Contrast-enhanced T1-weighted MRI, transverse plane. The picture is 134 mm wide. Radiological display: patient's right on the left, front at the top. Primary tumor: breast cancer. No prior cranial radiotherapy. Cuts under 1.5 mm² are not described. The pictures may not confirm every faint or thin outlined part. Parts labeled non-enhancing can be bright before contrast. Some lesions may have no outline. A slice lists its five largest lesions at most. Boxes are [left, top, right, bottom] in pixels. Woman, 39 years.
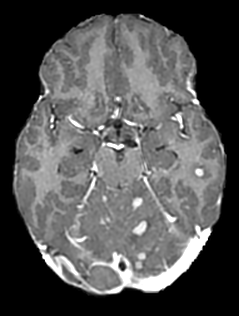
- Six metastases lie at this level.
- An enhancing nodule in the right medial cerebellum measures 6 × 3 mm. Location in the picture: box [101, 218, 110, 224].
- An enhancing nodule in the left medial cerebellum measures 8 × 7 mm. Position: box [131, 196, 143, 210].
- An enhancing metastasis, 26 × 10 mm in three parts, lies in the left cerebellar hemisphere. Location in the picture: parts at box [133, 221, 147, 236] and box [136, 262, 141, 268] and box [138, 253, 146, 259].
- There is a lesion near the tentorium on the left, measuring 3 mm. It is faint on this slice. Position: box [155, 247, 159, 252].
- There is an enhancing metastasis in the left temporal lobe, measuring 6 × 5 mm. In the picture: box [195, 168, 204, 177].